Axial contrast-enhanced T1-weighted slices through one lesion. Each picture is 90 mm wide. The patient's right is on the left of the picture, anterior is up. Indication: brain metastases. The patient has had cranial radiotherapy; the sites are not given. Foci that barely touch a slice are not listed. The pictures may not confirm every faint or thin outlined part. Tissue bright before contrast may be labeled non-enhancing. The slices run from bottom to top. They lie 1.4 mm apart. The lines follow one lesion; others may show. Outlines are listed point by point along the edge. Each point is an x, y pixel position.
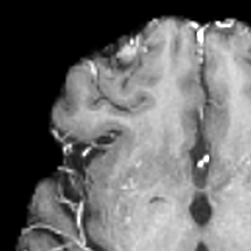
Slice 1: the lesion has no outline here.
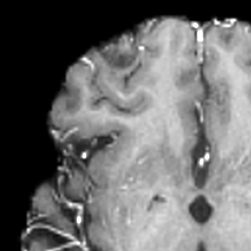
Slice 2: 5 × 5 mm, with a non-enhancing core, outline 118,91 125,93 126,100 124,103 117,103 113,99 113,94.
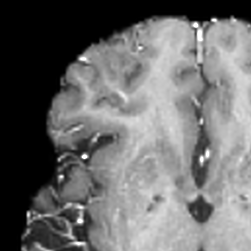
Slice 3: 9 × 8 mm, with a non-enhancing core, outline 112,89 121,89 127,95 127,103 119,109 118,113 113,113 108,107 107,100 111,97 108,92.
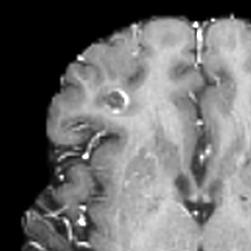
Slice 4: 10 × 9 mm, with a non-enhancing core, outline 108,89 123,89 130,97 131,103 124,113 112,113 107,110 106,91.
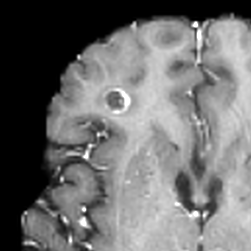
Slice 5: 11 × 10 mm, with a non-enhancing core, outline 116,85 132,99 124,113 112,113 103,104 103,92.
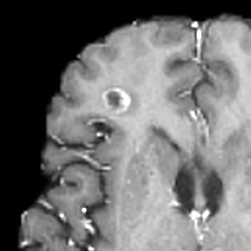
Slice 6: 11 × 9 mm, with a non-enhancing core, outline 108,89 123,90 130,97 130,105 124,111 108,111 103,103 103,92.
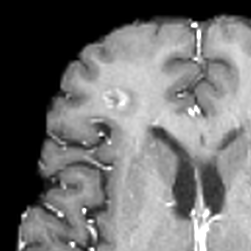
Slice 7: 8 × 6 mm, faint, outline 107,90 121,92 126,104 122,108 106,105.
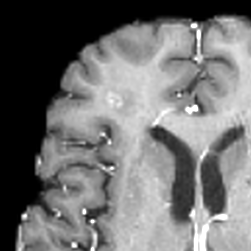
Slice 8: the lesion has no outline here.
The images show a ring-enhancing lesion in the right frontal lobe. Overall size: 11 × 10 mm axially, 8 mm craniocaudally; volume 0.42 mL. About 34% of the lesion does not enhance.